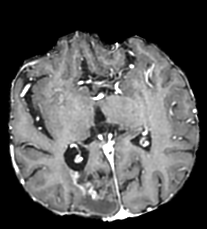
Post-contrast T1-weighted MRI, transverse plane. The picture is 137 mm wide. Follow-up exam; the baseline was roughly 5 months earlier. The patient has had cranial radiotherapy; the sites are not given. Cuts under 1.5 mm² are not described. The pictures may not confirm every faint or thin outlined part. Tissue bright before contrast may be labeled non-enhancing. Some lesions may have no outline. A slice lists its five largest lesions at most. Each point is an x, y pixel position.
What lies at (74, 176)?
Enhancement along the surgical cavity, 26 × 9 mm in three parts, lies in the right parieto-occipital region.